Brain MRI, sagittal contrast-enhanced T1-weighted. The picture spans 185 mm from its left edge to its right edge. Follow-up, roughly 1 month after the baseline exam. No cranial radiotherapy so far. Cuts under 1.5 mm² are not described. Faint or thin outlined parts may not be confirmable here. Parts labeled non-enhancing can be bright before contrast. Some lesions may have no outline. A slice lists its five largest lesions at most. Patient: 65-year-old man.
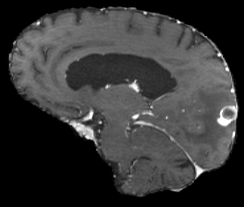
In the left parieto-occipital region there is an enhancing metastasis, 20 × 15 mm. It has a non-enhancing center.